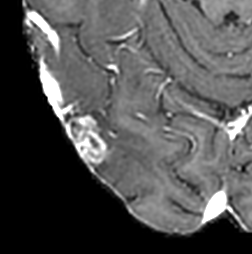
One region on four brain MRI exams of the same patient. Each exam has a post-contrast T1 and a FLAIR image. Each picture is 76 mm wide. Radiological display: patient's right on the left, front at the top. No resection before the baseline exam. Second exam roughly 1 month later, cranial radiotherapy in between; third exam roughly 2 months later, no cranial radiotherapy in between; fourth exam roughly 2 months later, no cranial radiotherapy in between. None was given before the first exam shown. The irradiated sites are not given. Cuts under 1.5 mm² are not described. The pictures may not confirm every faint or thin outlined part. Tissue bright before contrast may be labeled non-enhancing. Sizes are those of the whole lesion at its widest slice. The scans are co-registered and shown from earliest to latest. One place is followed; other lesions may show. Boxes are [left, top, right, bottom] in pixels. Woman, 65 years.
First exam: 19 × 14 mm, 1.5 mL, box [66, 115, 114, 168].
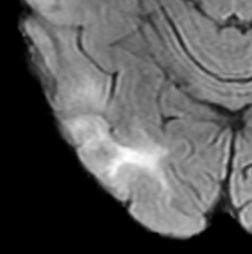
First exam, FLAIR: edema 40 × 22 mm at this level, 12 mL in all.
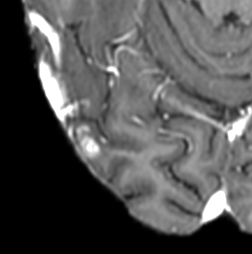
Second exam: 11 × 7 mm, 0.30 mL, box [76, 126, 101, 160].
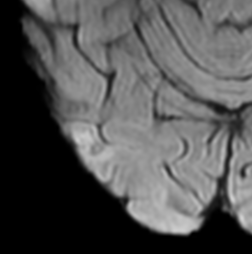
Second exam, FLAIR image.
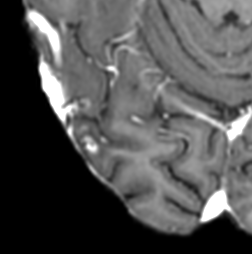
Third exam: 7 × 5 mm, 0.12 mL, box [80, 135, 99, 154].
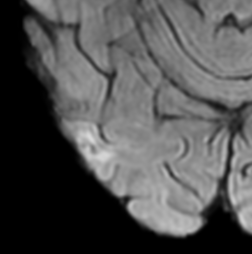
Third exam, FLAIR: edema 8 × 5 mm at this level, 0.42 mL in all.
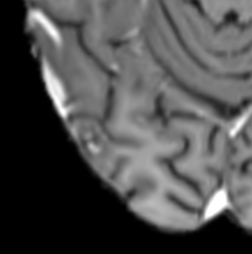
Fourth exam: 8 × 4 mm, 0.09 mL, box [85, 133, 101, 156].
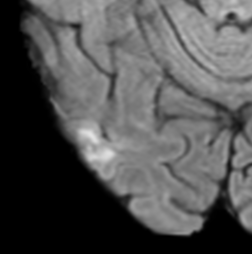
Fourth exam, FLAIR: edema 14 × 9 mm at this level, 0.77 mL in all.
{"lesion": "metastasis near the tentorium on the right", "second exam": "is smaller: 11 mm, previously 19 mm", "third exam": "is smaller: 7 mm, previously 11 mm (volume 0.30 to 0.12 mL)", "fourth exam": "measures 8 mm, previously 7 mm (volume 0.12 to 0.09 mL)", "edema": "decreased, 12 to 0.77 mL"}